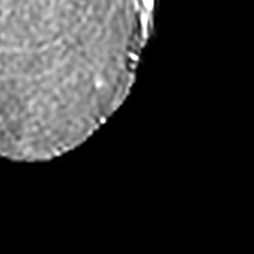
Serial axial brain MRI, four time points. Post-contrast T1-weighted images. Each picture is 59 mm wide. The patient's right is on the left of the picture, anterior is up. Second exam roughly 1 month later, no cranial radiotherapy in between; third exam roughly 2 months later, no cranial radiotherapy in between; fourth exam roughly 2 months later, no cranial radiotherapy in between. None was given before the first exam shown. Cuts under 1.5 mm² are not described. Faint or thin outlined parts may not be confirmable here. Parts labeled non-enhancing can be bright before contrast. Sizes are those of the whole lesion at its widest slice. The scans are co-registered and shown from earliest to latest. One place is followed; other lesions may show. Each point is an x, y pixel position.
First exam: 3 mm, 0.008 mL, (99, 82).
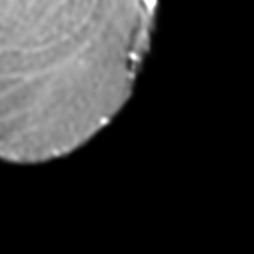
Second exam: no lesion outlined at this place.
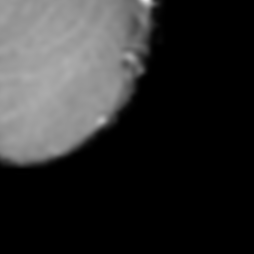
Third exam: no lesion outlined at this place.
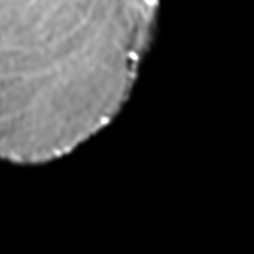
Fourth exam: no lesion outlined at this place.
The images follow a metastasis in the left cerebellar hemisphere. On the second exam, it is no longer outlined (previously 3 mm). On the third exam, it still has no outline. On the fourth exam, it still has no outline.